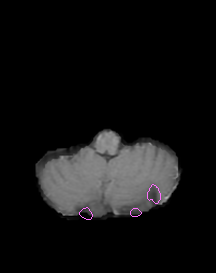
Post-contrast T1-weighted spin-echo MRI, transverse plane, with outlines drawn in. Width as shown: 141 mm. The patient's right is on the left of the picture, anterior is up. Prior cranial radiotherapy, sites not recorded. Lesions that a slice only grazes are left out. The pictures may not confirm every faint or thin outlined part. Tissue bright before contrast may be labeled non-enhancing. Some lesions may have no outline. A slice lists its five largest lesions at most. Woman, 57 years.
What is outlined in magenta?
Postoperative cavity in the right posterior fossa, 8 × 7 mm. There is a surgical cavity in the left cerebellar hemisphere, 12 × 8 mm on this slice.